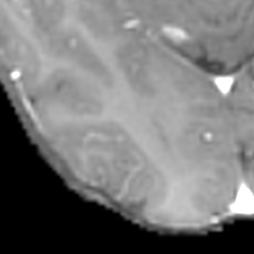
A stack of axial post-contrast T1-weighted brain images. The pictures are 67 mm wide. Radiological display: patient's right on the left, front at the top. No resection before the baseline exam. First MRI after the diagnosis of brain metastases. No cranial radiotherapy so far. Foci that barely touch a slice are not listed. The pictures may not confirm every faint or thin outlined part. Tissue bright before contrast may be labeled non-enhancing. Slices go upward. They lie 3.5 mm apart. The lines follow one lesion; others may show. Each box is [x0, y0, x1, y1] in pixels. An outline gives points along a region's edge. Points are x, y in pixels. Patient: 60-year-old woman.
Slice 1: the lesion has no outline here.
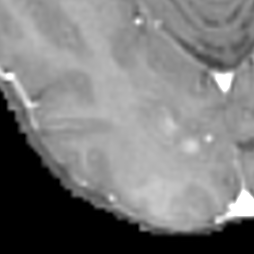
Slice 2: 16 × 12 mm, with a part labeled non-enhancing, outline 155,170 165,171 173,181 180,181 184,190 184,198 174,202 181,206 181,212 176,213 172,221 148,213 144,205 132,205 131,200 123,196 124,189 142,186 147,174.
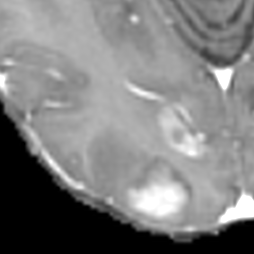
Slice 3: 18 × 15 mm, with a part labeled non-enhancing, outline 164,168 170,168 172,178 189,190 189,199 184,202 176,220 161,224 150,216 130,213 123,206 128,188 145,186 148,173 160,173.
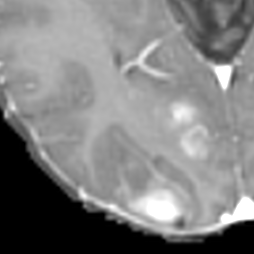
Slice 4: 22 × 13 mm, with a part labeled non-enhancing, outline 161,178 166,189 179,186 192,196 190,221 178,216 164,229 138,218 134,221 123,214 120,199 112,194 121,180 129,183 131,196 136,199 146,193 148,181.
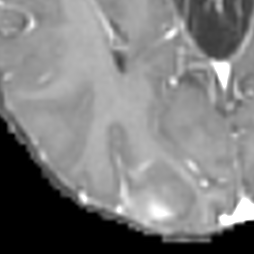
Slice 5: 17 × 13 mm in two parts, with a part labeled non-enhancing, parts at outline 124,181 129,184 129,195 138,202 144,197 145,189 151,189 159,199 165,200 173,208 171,219 153,223 138,221 130,214 123,215 118,200 123,192 and outline 145,159 155,162 145,172 144,178 130,180 128,171 135,170.
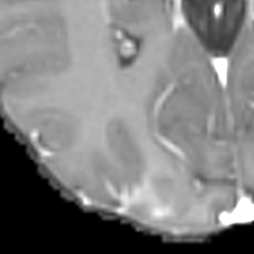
Slice 6: 16 × 12 mm, outline 145,175 152,179 155,192 173,206 172,221 154,221 144,205 134,205 127,213 123,212 123,188 129,190 133,186 142,186.
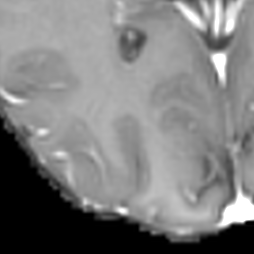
Slice 7: 4 mm, faint, box [139, 194, 154, 205].
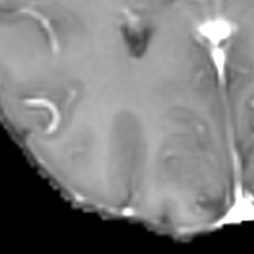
Slice 8: the lesion has no outline here.
The images show a lesion in the right parieto-occipital region. It measures 22 × 13 mm in the axial plane and 20 mm in total height, with a volume of 2.2 mL. The part labeled non-enhancing makes up 58% of its volume.